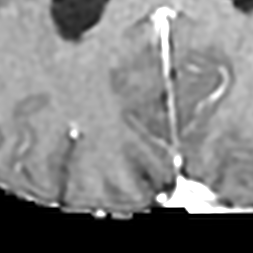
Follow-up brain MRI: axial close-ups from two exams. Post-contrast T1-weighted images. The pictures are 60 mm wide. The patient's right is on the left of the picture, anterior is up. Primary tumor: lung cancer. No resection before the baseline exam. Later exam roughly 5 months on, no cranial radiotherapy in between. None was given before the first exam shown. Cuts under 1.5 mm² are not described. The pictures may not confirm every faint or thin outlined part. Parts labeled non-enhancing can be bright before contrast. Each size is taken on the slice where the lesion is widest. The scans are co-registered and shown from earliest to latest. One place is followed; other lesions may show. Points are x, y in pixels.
First exam: 3 mm, 0.01 mL, faint, (73, 125).
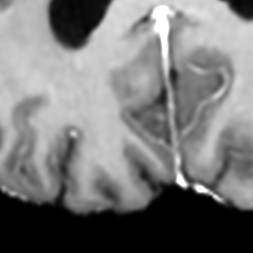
Second exam: no lesion outlined at this place.
The images follow a lesion in the right parieto-occipital region. On the second exam, it has no outline now; it measured 3 mm.